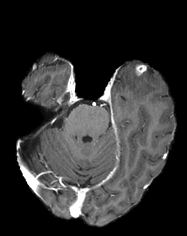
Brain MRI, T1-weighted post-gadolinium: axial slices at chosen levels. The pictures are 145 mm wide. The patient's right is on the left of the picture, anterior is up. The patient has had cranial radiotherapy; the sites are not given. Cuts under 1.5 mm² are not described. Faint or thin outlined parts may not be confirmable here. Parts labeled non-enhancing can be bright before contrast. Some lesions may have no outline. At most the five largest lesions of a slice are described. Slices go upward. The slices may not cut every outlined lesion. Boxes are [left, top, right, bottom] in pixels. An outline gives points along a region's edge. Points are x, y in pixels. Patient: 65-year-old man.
Slice 1: Metastasis in the left temporal lobe, 12 × 10 mm.
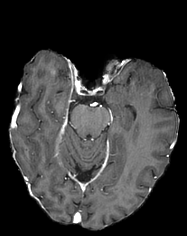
Slice 2: No lesion marked on this slice.
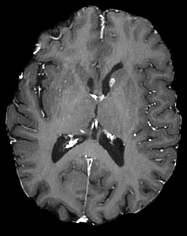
Slice 3: Enhancing lesion in the left deep gray matter, 8 × 6 mm.
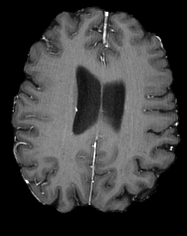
Slice 4: No metastasis recorded here.
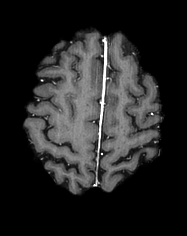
Slice 5: No lesion marked on this slice.
{"metastases": "2, total 0.50 mL", "largest by volume": "12 × 10 mm in the left temporal lobe"}